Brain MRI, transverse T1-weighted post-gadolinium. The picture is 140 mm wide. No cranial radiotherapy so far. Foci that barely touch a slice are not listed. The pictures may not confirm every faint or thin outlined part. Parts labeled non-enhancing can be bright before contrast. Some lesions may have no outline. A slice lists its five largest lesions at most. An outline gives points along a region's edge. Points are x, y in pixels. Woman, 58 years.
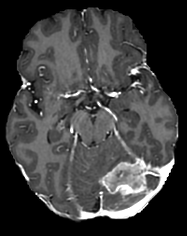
Postoperative cavity near the tentorium on the left, 35 × 26 mm. Position: outline 138,157 142,157 145,161 146,186 132,189 129,185 125,191 121,189 109,191 104,184 104,178 110,175 120,163 133,165. There is enhancement along the surgical cavity in the left cerebellar hemisphere, measuring 35 × 27 mm in four parts. Location in the picture: largest parts at outline 117,165 112,174 108,175 105,178 105,185 106,187 103,187 99,180 101,179 103,175 105,175 112,170 and outline 128,185 131,185 131,187 133,189 143,188 145,187 145,189 144,191 142,191 139,193 136,193 134,195 127,195 124,198 122,198 122,195 119,192 114,195 111,195 111,194 107,191 107,189 109,189 110,191 114,191 116,189 122,189 123,191 124,191 and outline 122,162 129,162 132,164 134,164 132,166 125,163.